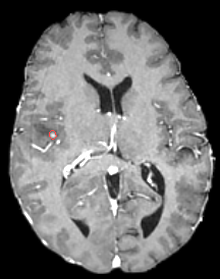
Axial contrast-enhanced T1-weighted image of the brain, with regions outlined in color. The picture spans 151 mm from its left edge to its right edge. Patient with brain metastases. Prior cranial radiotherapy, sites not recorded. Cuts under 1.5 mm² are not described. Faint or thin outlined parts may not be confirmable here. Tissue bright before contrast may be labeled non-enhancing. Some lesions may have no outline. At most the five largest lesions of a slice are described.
Red: tumor.
In the right subinsular region there is an enhancing lesion, 6 × 4 mm.